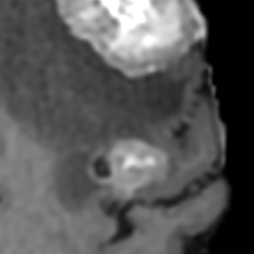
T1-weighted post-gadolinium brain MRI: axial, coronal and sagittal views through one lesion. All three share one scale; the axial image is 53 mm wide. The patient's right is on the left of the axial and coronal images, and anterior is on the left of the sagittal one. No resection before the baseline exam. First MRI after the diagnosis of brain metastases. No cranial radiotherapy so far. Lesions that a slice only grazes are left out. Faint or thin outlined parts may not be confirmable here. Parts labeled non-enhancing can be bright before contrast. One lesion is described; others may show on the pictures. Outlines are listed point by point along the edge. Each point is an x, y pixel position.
Axial: 18 × 13 mm, outline (121, 135) (140, 135) (169, 151) (167, 180) (130, 199) (116, 198) (85, 173) (92, 150).
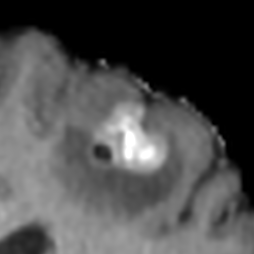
Coronal: 18 × 17 mm, outline (127, 99) (145, 106) (143, 130) (169, 141) (169, 157) (152, 176) (104, 169) (85, 153) (93, 125) (105, 119) (112, 103).
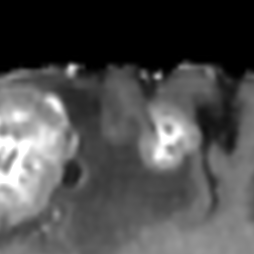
Sagittal: 16 × 13 mm, outline (156, 98) (180, 105) (199, 128) (198, 148) (184, 159) (180, 169) (169, 169) (164, 175) (144, 169) (137, 150) (137, 136) (155, 132) (145, 105).
There is a metastatic lesion in the left frontoparietal region. It measures 18 × 13 mm in the axial plane and 16 mm in total height, with a volume of 1.4 mL.